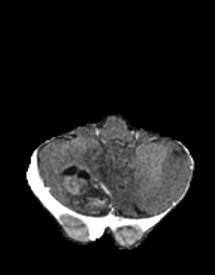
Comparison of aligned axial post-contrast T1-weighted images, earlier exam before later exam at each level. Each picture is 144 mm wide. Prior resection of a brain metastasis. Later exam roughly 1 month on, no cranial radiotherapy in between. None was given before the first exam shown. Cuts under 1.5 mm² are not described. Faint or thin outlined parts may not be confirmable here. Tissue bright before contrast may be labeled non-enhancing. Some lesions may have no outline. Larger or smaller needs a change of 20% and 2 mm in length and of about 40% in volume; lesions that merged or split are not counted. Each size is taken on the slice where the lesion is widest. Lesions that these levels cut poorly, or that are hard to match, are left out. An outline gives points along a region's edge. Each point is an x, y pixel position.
Level 1, earlier: enhancing tissue at the cavity margin in the right cerebellar hemisphere, 39 mm, largest parts at outline 79,165 81,165 83,167 89,168 90,169 90,175 88,175 86,172 84,171 81,171 78,168 and outline 88,199 99,199 100,200 108,199 108,203 105,206 97,206 96,204 95,204 92,206 92,203 94,202 94,201 93,200 and outline 91,176 93,178 98,179 98,181 99,182 102,182 104,184 105,184 106,187 112,194 112,197 109,197 108,195 103,192 100,188 94,188 94,187 91,185 91,183 90,182.
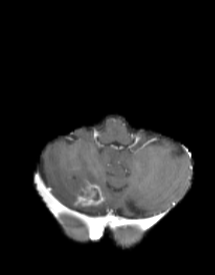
Level 1, later: the enhancing tissue at the cavity margin in the right cerebellar hemisphere has a volume of 3.7 mL, previously 2.0 mL, parts at outline 68,177 70,177 70,180 68,180 and outline 83,179 90,181 92,184 98,185 103,195 105,196 106,202 100,203 97,206 86,206 85,208 82,208 78,205 73,208 73,202 77,200 77,198 72,195 68,190 68,187 70,186 68,184 73,185 75,190 77,190 85,186 82,180, with a gap at outline 96,188 99,195 99,201 92,201 92,198 93,198 95,195 95,192 94,191.
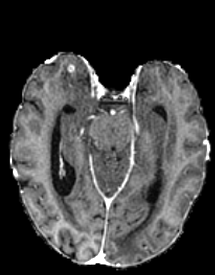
Level 2, earlier: lesion in the right temporal lobe, 7 mm, outline 68,64 73,64 76,67 76,71 74,73 68,73 67,71.
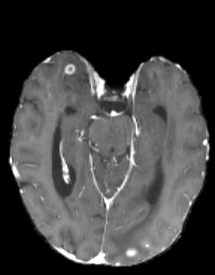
Level 2, later: the lesion in the right temporal lobe is larger: 10 mm, previously 7 mm (volume 0.14 to 0.27 mL), outline 67,65 74,65 76,67 76,72 73,75 66,75 64,73 64,67.
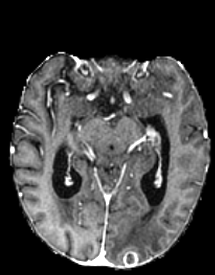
Level 3, earlier: lesion in the left parieto-occipital region, 13 mm, outline 127,251 137,252 137,255 139,256 139,265 136,267 126,267 123,264 123,253.
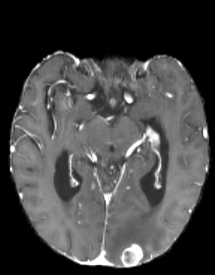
Level 3, later: the lesion in the left parieto-occipital region increased from 13 to 18 mm, outline 133,243 139,245 144,258 134,268 124,268 119,255.
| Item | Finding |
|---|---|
| Changes | two larger |